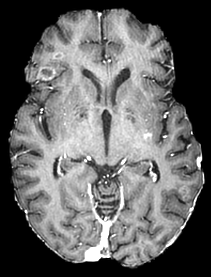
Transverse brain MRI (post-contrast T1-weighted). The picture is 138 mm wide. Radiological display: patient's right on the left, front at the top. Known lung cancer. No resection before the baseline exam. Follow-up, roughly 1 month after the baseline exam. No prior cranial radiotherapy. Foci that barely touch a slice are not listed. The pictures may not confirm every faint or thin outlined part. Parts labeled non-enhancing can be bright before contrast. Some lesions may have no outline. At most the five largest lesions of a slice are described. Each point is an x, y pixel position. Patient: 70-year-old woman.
This slice shows four metastases. A metastasis, 14 × 11 mm, lies in the right frontal lobe. A rim of enhancement surrounds a non-enhancing core. In the picture: (45, 72). There is a poorly enhancing lesion in the right frontal lobe, measuring 9 × 6 mm. In the picture: (59, 55). In the left cerebral hemisphere there is a metastasis, 6 × 6 mm. Position: (147, 136). An enhancing lesion in the left temporal lobe measures 9 × 7 mm. In the picture: (184, 191).